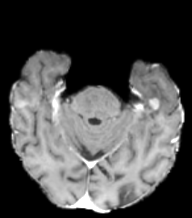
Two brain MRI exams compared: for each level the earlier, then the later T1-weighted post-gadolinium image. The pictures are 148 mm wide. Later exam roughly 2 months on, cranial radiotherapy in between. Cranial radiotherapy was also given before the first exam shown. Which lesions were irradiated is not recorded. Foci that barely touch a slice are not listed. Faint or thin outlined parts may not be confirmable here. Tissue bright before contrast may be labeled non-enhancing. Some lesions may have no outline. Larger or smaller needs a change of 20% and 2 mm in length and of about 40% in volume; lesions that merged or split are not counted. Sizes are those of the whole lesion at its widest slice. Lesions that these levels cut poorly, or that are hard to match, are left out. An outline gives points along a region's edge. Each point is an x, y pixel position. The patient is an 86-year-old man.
Level 1, earlier: lesion in the left temporal lobe, 12 mm, outline 153,97 159,99 159,108 156,111 149,106 149,99 152,99.
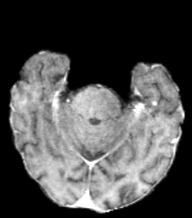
Level 1, later: the lesion in the left temporal lobe is smaller: 6 mm, previously 12 mm (volume 0.50 to 0.04 mL), outline 155,100 157,102 157,105 156,106 153,106 153,105 151,104 151,101 153,101.
Among the lesions described: one smaller.